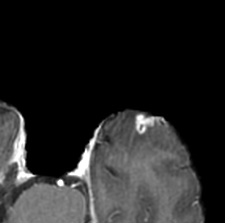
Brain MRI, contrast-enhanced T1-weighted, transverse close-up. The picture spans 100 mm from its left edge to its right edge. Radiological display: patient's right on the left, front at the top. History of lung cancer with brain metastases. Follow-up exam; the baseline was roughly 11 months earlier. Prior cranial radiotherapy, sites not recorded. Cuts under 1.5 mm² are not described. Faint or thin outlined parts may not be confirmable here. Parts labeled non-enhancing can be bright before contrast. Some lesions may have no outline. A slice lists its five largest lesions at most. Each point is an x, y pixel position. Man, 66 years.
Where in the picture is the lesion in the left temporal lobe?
(142, 122).
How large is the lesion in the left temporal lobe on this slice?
About 10 × 9 mm.